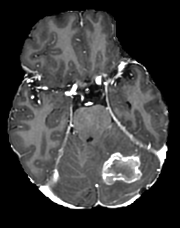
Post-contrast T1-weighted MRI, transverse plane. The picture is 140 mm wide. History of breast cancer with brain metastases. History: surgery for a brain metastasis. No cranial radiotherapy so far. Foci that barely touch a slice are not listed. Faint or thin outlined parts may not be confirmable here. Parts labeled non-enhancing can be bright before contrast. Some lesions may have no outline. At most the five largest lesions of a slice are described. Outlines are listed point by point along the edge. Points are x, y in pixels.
{"cavity": "near the tentorium on the left, 31 × 20 mm; outline 131,157 140,161 140,166 137,169 137,170 140,172 140,176 138,178 133,181 126,181 124,180 124,178 120,173 117,175 114,173 111,173 110,174 113,176 114,182 108,183 105,180 105,176 103,173 105,169 110,168 119,159 126,160", "lesion 1": "enhancement along the surgical cavity in the left cerebellar hemisphere, 31 × 26 mm in three parts; parts at outline 115,152 119,152 123,154 123,155 126,157 127,156 130,156 131,158 128,160 125,159 121,159 117,163 116,163 111,169 106,169 103,172 105,175 105,178 110,183 111,183 113,182 111,185 107,185 103,180 101,174 102,173 102,167 103,166 103,164 110,157 110,156 and outline 110,173 115,173 117,175 121,173 121,174 127,181 131,181 133,179 135,178 137,178 140,176 140,178 139,180 135,182 133,182 132,183 126,183 125,181 114,181 114,179 113,177 111,175 110,175 and outline 137,168 140,170 140,172 137,171"}